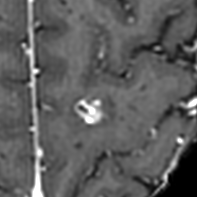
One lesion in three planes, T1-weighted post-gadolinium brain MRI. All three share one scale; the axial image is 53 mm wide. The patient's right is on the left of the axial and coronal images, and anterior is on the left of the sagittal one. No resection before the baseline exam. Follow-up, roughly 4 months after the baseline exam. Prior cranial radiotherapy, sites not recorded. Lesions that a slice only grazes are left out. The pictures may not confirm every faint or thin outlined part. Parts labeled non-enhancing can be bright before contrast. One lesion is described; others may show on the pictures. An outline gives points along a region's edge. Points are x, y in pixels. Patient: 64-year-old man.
Axial: 9 × 8 mm, outline (87, 93) (103, 101) (103, 115) (98, 124) (82, 123) (74, 112) (75, 103).
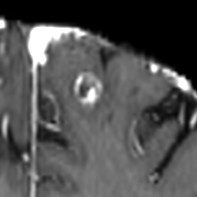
Coronal: 11 × 8 mm, outline (80, 72) (92, 72) (103, 86) (100, 102) (89, 113) (82, 110) (74, 96) (74, 81).
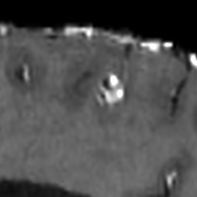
Sagittal: 11 × 9 mm, outline (109, 72) (115, 72) (124, 81) (124, 101) (116, 106) (113, 113) (102, 111) (97, 97) (93, 95) (98, 80).
- The images show an enhancing lesion in the left frontoparietal region.
- It measures 9 × 8 mm in the axial plane and 11 mm in total height, with a volume of 0.31 mL.
- About 9% of the lesion does not enhance.